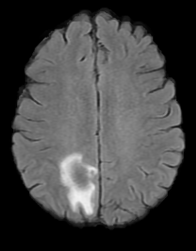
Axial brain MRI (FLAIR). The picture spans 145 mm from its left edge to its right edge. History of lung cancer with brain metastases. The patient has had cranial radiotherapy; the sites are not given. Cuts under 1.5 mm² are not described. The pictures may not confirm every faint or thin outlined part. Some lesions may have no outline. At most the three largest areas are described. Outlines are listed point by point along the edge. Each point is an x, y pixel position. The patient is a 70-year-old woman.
- Bright signal of 49 × 30 mm, edema or treatment change, lies around a 27 × 21 mm lesion in the right parieto-occipital region. Extent of the bright signal: outline 73,152 80,152 86,161 98,169 97,174 85,162 80,160 75,160 67,169 67,177 69,182 78,193 85,195 93,189 93,182 97,184 97,195 95,198 93,215 86,215 81,208 78,211 71,210 69,200 67,198 67,190 60,183 59,163 68,154.